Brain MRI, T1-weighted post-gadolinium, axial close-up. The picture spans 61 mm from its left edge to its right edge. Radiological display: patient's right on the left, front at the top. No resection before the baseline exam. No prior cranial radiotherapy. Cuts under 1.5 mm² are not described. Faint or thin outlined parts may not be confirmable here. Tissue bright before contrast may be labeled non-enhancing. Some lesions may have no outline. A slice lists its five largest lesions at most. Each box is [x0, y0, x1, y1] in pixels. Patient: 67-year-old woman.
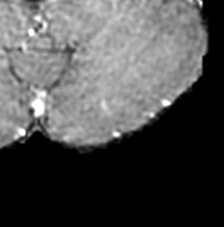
- In the left cerebellar hemisphere there is an enhancing nodule, 4 mm. Location in the picture: box [99, 100, 110, 112].